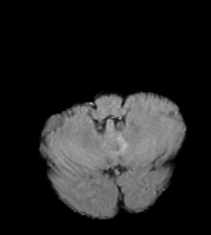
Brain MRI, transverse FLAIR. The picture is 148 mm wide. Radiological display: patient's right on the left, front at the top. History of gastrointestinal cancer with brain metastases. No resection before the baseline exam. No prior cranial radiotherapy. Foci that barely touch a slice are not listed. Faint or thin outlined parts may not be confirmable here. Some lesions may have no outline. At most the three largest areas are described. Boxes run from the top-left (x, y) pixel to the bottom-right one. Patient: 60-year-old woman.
Bright signal of 14 × 8 mm, in keeping with edema, borders a 7 × 7 mm lesion in the left medial cerebellum. Extent of the bright signal: box (117, 135) to (128, 154).